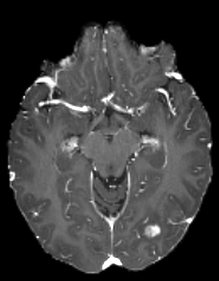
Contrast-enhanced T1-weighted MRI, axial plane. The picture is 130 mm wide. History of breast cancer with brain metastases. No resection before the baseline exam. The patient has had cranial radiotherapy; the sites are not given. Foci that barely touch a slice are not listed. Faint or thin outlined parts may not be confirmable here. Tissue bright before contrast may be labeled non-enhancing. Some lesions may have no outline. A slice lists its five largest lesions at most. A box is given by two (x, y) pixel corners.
Two metastases lie at this level. At the surface of the right temporal lobe there is a metastasis, 7 × 5 mm. It has a non-enhancing center. Position: box (9, 170)-(15, 181). There is a metastatic lesion near the tentorium on the left, measuring 11 × 8 mm. In the picture: box (143, 225)-(162, 238).